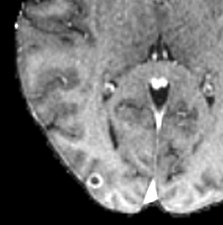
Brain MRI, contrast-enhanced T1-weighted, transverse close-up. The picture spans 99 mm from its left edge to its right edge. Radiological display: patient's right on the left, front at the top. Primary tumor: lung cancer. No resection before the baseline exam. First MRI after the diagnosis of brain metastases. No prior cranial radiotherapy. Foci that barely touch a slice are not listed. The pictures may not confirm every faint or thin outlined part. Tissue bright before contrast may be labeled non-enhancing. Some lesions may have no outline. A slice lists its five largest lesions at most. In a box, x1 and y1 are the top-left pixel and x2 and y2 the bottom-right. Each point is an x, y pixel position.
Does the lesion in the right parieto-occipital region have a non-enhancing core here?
Yes, a non-enhancing core is outlined in it.
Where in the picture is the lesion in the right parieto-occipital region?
Box x1=86 y1=172 x2=105 y2=188.